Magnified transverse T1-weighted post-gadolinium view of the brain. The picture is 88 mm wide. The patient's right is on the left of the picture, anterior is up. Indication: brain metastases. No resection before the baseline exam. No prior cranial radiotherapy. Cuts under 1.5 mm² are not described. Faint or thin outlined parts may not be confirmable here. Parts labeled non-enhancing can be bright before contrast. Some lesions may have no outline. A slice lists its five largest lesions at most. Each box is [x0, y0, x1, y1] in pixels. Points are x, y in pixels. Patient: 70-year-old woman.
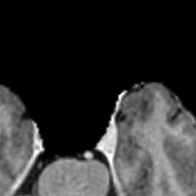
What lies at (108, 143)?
A plaque-like enhancing deposit over the left temporal region measures 20 mm long and up to 8 mm thick.
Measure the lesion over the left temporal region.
About 20 mm long and up to 8 mm thick.